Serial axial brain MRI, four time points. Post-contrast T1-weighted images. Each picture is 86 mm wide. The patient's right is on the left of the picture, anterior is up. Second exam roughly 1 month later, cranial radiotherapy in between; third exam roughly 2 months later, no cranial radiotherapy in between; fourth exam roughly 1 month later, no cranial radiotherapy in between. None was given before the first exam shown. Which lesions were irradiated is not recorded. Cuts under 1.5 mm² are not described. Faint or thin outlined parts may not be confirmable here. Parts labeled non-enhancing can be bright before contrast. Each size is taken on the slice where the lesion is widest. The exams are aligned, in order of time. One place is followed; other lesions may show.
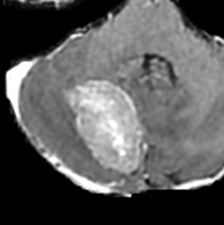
First exam: 42 × 27 mm, 13 mL.
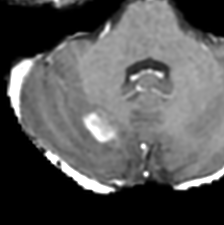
Second exam: 17 × 9 mm, 0.69 mL.
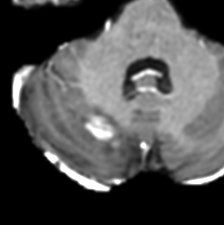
Third exam: 17 × 10 mm, 0.64 mL.
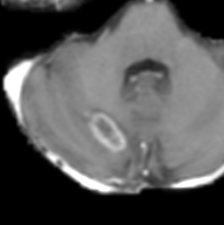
Fourth exam: 18 × 11 mm, 1.0 mL.
- The images follow a metastasis in the right cerebellar hemisphere.
- On the second exam, it decreased from 42 to 17 mm (volume 13 to 0.69 mL).
- On the third exam, it is about the same size (17 and 17 mm).
- On the fourth exam, it measures 18 mm, previously 17 mm (volume 0.64 to 1.0 mL).